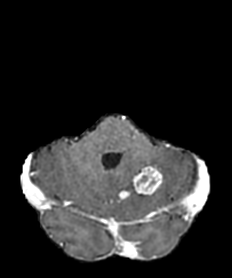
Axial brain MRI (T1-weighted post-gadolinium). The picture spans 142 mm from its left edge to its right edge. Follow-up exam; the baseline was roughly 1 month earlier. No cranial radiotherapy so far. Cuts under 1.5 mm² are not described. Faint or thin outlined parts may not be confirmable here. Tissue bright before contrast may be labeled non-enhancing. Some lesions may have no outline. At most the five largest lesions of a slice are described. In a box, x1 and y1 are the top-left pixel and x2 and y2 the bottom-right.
Two metastases lie at this level. An enhancing lesion, 9 × 6 mm, lies in the left medial cerebellum. Location in the picture: box x1=117 y1=190 x2=131 y2=200. In the left posterior fossa there is a metastasis, 20 × 16 mm. It is partly non-enhancing. Position: box x1=133 y1=166 x2=163 y2=196.